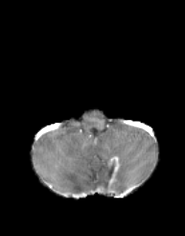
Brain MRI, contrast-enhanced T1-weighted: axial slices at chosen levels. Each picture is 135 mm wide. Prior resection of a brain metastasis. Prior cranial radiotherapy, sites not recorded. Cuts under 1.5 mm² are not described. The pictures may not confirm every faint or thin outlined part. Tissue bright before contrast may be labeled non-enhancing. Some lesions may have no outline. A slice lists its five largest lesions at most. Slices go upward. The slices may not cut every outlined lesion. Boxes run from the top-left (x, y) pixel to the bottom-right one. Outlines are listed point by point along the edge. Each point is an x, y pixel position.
Slice 1: Enhancing tissue at the cavity margin in the left cerebellar hemisphere, 23 mm long and up to 3 mm thick, outline 114,156 118,156 119,157 119,163 121,164 121,167 119,168 118,172 115,174 115,178 117,179 117,182 115,182 113,183 111,186 108,186 108,183 111,181 111,179 114,175 115,172 115,164 117,163 117,161 115,160 114,162 112,163 111,166 108,166 108,163 110,162 111,157; surgical cavity in the left cerebellar hemisphere, 18 × 6 mm; box (107, 160) to (117, 183).
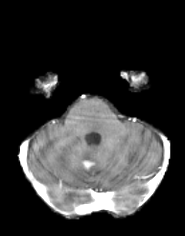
Slice 2: Enhancing metastasis in the right medial cerebellum, 11 × 8 mm, box (81, 160) to (95, 171).
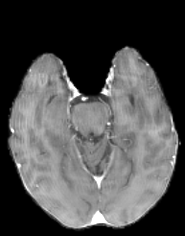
Slice 3: No metastasis recorded here.
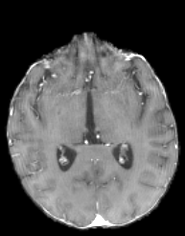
Slice 4: No lesion marked on this slice.
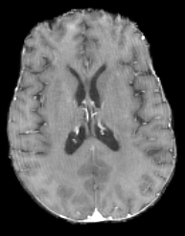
Slice 5: No metastasis recorded here.
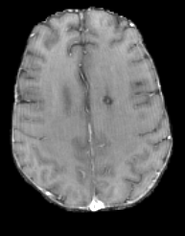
Slice 6: No lesion marked on this slice.
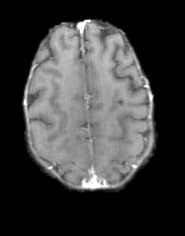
Slice 7: No metastasis is outlined at this level.
Findings: One metastasis of 11 × 8 mm (0.26 mL) lies in the right medial cerebellum. Surgical cavity in the left cerebellar hemisphere, 18 × 6 mm, with 1.2 mL of enhancing tissue at its margin.